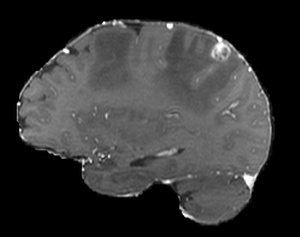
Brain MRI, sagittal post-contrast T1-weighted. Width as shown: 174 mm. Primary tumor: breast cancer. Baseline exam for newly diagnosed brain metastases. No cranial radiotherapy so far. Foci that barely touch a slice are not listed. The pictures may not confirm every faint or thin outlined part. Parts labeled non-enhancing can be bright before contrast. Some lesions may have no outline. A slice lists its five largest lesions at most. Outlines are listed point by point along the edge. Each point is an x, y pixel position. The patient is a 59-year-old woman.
There is a metastatic lesion in the left parietal lobe, measuring 14 × 13 mm. Location in the picture: outline (222, 40) (229, 42) (229, 45) (232, 49) (230, 58) (225, 61) (212, 59) (211, 49) (213, 45) (216, 41) (220, 43).